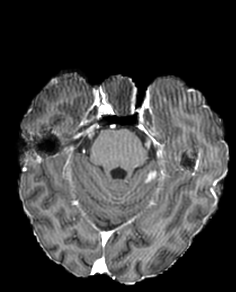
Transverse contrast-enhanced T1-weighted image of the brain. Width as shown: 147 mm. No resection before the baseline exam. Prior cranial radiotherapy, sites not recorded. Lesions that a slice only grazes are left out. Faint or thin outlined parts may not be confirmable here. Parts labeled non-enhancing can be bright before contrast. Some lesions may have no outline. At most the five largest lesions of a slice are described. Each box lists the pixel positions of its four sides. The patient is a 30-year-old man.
Two lesions are outlined on this slice. A lesion, 2 mm, lies in the left posterior fossa. It barely stands out from the surrounding brain here. Location in the picture: box left=134, top=165, right=137, bottom=168. A metastasis near the tentorium on the left measures 10 × 5 mm. Position: box left=145, top=171, right=157, bottom=184.